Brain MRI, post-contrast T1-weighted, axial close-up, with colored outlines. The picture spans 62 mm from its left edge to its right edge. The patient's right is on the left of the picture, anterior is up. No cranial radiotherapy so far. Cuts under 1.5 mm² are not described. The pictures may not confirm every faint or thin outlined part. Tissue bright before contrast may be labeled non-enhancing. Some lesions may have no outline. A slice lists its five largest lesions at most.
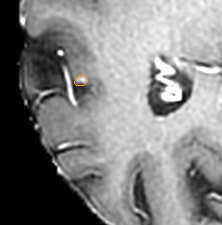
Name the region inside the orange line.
An enhancing metastasis in the right temporal lobe measures 3 mm.